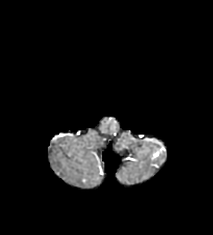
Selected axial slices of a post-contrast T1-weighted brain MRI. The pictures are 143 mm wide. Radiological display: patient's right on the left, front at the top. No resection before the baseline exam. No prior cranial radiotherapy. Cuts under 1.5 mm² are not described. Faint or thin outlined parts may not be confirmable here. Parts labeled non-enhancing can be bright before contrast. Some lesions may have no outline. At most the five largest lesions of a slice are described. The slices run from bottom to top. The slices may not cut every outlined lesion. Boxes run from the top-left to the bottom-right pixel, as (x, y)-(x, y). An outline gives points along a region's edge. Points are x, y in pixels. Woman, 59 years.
Slice 1: Enhancing nodule in the right cerebellar hemisphere, 4 mm, box (82, 179)-(86, 183); thin, surface-based enhancing metastasis over the left cerebellar hemisphere, 11 mm from end to end in two parts, parts at outline (156, 151) (159, 152) (159, 156) (157, 158) (152, 159) (153, 156) (153, 153) (155, 153) and outline (162, 147) (164, 147) (166, 149) (166, 151) (160, 151) (160, 148).
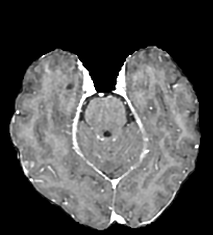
Slice 2: Enhancing nodule in the right temporal lobe, 9 × 7 mm in three parts, parts at outline (25, 161) (28, 162) (28, 169) (26, 169) (26, 166) (24, 165) and outline (26, 170) (29, 170) (29, 173) (26, 173) and outline (32, 161) (34, 161) (33, 168) (30, 167) (30, 163); enhancing metastasis in the right temporal lobe, 4 mm, box (39, 168)-(44, 172); metastasis in the right medial cerebellum, 3 mm, box (98, 155)-(101, 158); enhancing lesion in the left temporal lobe, 2 mm, box (168, 85)-(170, 88); metastasis in the left temporal lobe, 5 mm, box (173, 83)-(178, 89).
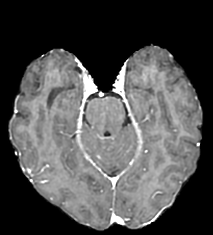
Slice 3: Enhancing lesion in the right temporal lobe, 2 mm, box (26, 168)-(29, 171); enhancing lesion in the right temporal lobe, 12 × 3 mm in two parts, parts at outline (30, 174) (33, 174) (33, 177) (31, 177) and (43, 168); enhancing lesion in the right temporoparietal region, 4 mm, box (44, 179)-(49, 182); enhancing metastasis in the right medial cerebellum, 4 mm, box (96, 155)-(101, 159); enhancing metastasis in the left temporal lobe, 3 mm, box (146, 114)-(151, 118).
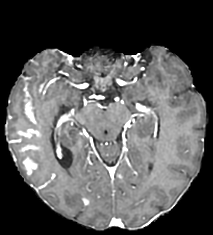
Slice 4: Enhancing mass in the right temporoparietal region, 75 × 26 mm in seven parts, largest parts at outline (28, 129) (37, 130) (41, 135) (36, 136) (34, 133) (31, 138) (26, 138) (21, 135) (18, 135) (18, 130) (26, 132) and outline (25, 158) (30, 158) (38, 166) (30, 175) (27, 174) (27, 170) (23, 165) (23, 160) and outline (26, 104) (32, 105) (34, 119) (36, 123) (31, 122) (26, 117) (25, 113); metastasis in the right temporal lobe, 10 × 3 mm, (41, 86); enhancing nodule in the right occipital lobe, 7 × 6 mm, outline (83, 197) (88, 198) (91, 201) (90, 205) (83, 205) (83, 202) (81, 199); metastasis in the paramedian parieto-occipital region, 5 mm, box (117, 174)-(123, 179).
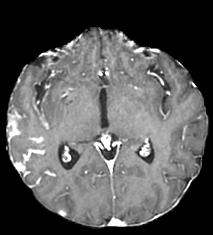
Slice 5: Metastasis in the right temporoparietal region, 50 × 25 mm in seven parts, largest parts at outline (15, 112) (20, 117) (16, 119) (16, 129) (20, 132) (18, 135) (14, 132) (10, 132) (12, 129) (11, 127) (8, 125) (8, 115) (14, 114) and outline (18, 161) (22, 161) (24, 163) (24, 165) (26, 167) (25, 172) (21, 172) (15, 167) (15, 163) and outline (29, 149) (37, 149) (38, 150) (40, 149) (41, 150) (44, 150) (45, 153) (42, 155) (37, 155) (36, 153) (33, 153) (29, 157) (27, 154); enhancing metastasis in the right cerebral hemisphere, 54 × 20 mm in two parts, parts at outline (47, 91) (49, 91) (49, 94) (47, 97) (47, 99) (45, 100) (44, 104) (43, 105) (43, 110) (44, 111) (44, 115) (45, 116) (45, 118) (47, 121) (47, 123) (49, 125) (49, 130) (47, 130) (38, 120) (38, 115) (33, 109) (33, 107) (31, 105) (31, 101) (32, 100) (33, 95) (35, 93) (37, 93) (37, 96) (33, 102) (41, 115) (42, 113) (41, 112) (41, 102) (44, 96) (46, 94) and outline (37, 82) (37, 84) (34, 85) (34, 83); enhancing metastasis in the right parieto-occipital region, 7 × 5 mm, outline (60, 209) (64, 209) (68, 215) (64, 217) (60, 216) (58, 214).
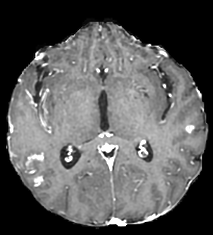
Slice 6: Enhancing lesion in the right temporoparietal region, 45 × 18 mm in five parts, largest parts at outline (10, 123) (13, 126) (12, 132) (8, 132) and outline (41, 153) (44, 153) (44, 161) (41, 162) (36, 158) (35, 158) (33, 160) (33, 161) (30, 164) (29, 164) (28, 166) (26, 166) (26, 162) (30, 158) (30, 156) (32, 156) (34, 154) (37, 155) (40, 155) and outline (42, 176) (43, 182) (34, 183) (36, 177); enhancing lesion in the right cerebral hemisphere, 55 × 24 mm in six parts, largest parts at outline (12, 151) (17, 157) (11, 158) (10, 156) (10, 152) and outline (45, 94) (47, 94) (47, 98) (46, 99) (45, 105) (48, 109) (48, 112) (46, 115) (47, 120) (48, 121) (48, 125) (47, 126) (44, 125) (45, 119) (44, 118) (44, 111) (43, 110) (44, 95) and outline (49, 126) (51, 127) (52, 127) (52, 133) (48, 133) (44, 130) (44, 127) (46, 128) (47, 128) (47, 129) (48, 130) (49, 129); enhancing lesion in the right parieto-occipital region, 5 mm, box (59, 210)-(65, 215); enhancing nodule in the left temporal lobe, 8 × 6 mm, outline (187, 125) (195, 125) (195, 129) (191, 133) (188, 133) (184, 130).
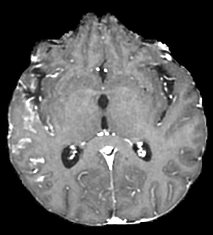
Slice 7: Metastasis in the right cerebral hemisphere, 52 × 31 mm in eight parts, largest parts at outline (23, 137) (27, 137) (31, 139) (32, 142) (25, 143) (24, 145) (26, 148) (19, 148) (18, 150) (20, 151) (20, 154) (12, 153) (11, 146) (12, 145) (16, 146) (21, 143) (24, 141) (22, 139) and outline (29, 103) (29, 106) (38, 117) (35, 116) (33, 118) (34, 120) (33, 122) (30, 120) (29, 120) (27, 122) (27, 124) (24, 124) (24, 121) (22, 116) (24, 115) (25, 116) (27, 116) (30, 114) (30, 112) (25, 105) and outline (47, 118) (49, 118) (49, 122) (54, 128) (54, 136) (49, 135) (47, 131) (50, 132) (52, 131) (51, 129) (48, 127); enhancing lesion in the right temporoparietal region, 17 × 16 mm in three parts, parts at outline (23, 170) (28, 172) (33, 172) (33, 174) (28, 174) (25, 172) (22, 172) and outline (32, 158) (35, 159) (43, 158) (44, 163) (43, 164) (38, 163) (34, 165) and outline (41, 177) (44, 177) (42, 181) (38, 181) (37, 179).
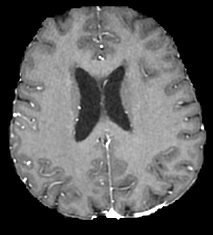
Slice 8: Plaque-like enhancing deposit over the right parietal region, 12 mm from end to end in two parts, parts at outline (11, 132) (17, 138) (10, 139) and outline (15, 143) (18, 143) (18, 146) (13, 151) (12, 148); lesion in the right cerebral hemisphere, 16 × 9 mm in two parts, parts at outline (15, 122) (19, 122) (19, 125) (16, 125) and outline (17, 113) (29, 119) (32, 123) (31, 124) (32, 125) (36, 124) (37, 127) (36, 129) (31, 128) (29, 123) (19, 117).
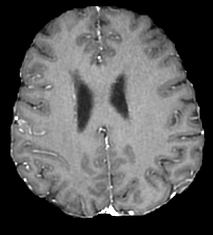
Slice 9: Metastasis in the right cerebral hemisphere, 7 × 5 mm, outline (18, 120) (25, 120) (27, 123) (22, 122) (20, 127) (17, 125); faint lesion in the right frontoparietal region, 8 × 3 mm, outline (33, 131) (36, 132) (44, 132) (44, 134) (43, 135) (33, 135); poorly enhancing lesion in the right frontal lobe, 6 × 4 mm, outline (36, 73) (39, 73) (41, 75) (42, 75) (42, 77) (37, 77) (36, 78) (33, 78) (33, 76) (35, 75).
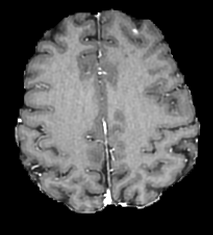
Slice 10: Enhancing nodule in the left frontal lobe, 6 × 4 mm, outline (132, 28) (136, 28) (139, 34) (134, 34).
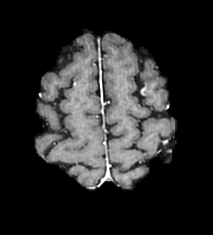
Slice 11: Metastasis in the right frontal lobe, 4 mm, box (73, 81)-(77, 86); enhancing metastasis in the left frontal lobe, 10 × 4 mm, outline (144, 82) (147, 82) (147, 88) (145, 92) (146, 96) (141, 94) (141, 90) (145, 85).
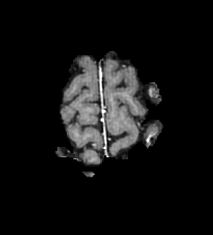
Slice 12: Metastatic lesion at the surface of the left frontoparietal region, 9 × 4 mm, outline (149, 135) (153, 135) (153, 137) (151, 139) (151, 145) (147, 148) (146, 139).
Outlined metastases on these slices: 22. The largest by volume lies in the right temporoparietal region and measures 75 × 26 mm.